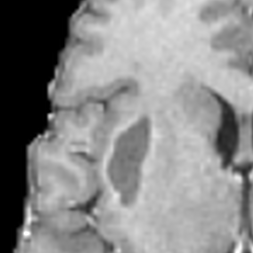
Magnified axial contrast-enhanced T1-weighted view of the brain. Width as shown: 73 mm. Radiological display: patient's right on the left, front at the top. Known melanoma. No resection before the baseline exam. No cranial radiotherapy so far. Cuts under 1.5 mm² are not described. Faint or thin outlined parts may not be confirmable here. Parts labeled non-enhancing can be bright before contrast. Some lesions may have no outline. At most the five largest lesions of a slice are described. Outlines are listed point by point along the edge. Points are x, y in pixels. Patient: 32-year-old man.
A lesion, 27 × 14 mm, lies in the right cerebral hemisphere. Location in the picture: outline 129,118 147,119 155,130 155,150 147,163 142,190 135,194 130,210 123,210 106,190 101,168 111,131.